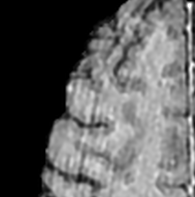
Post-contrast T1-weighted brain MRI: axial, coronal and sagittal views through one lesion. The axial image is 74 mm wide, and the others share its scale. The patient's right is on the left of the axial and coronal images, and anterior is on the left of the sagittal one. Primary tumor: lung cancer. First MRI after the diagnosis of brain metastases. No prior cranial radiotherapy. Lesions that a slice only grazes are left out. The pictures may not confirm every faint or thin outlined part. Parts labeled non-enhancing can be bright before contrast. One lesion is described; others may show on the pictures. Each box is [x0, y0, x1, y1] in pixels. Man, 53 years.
Axial: 5 mm, box [67, 83, 73, 95].
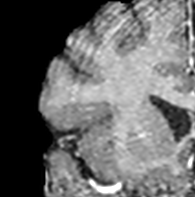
Coronal: 4 mm, box [67, 36, 73, 45].
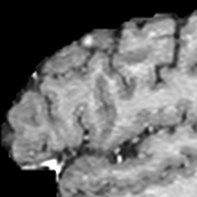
Sagittal: 4 mm, box [84, 36, 94, 46].
There is an enhancing lesion at the surface of the right frontal region. It measures 5 mm in the axial plane and 4 mm in total height, with a volume of 0.02 mL.